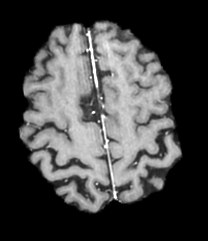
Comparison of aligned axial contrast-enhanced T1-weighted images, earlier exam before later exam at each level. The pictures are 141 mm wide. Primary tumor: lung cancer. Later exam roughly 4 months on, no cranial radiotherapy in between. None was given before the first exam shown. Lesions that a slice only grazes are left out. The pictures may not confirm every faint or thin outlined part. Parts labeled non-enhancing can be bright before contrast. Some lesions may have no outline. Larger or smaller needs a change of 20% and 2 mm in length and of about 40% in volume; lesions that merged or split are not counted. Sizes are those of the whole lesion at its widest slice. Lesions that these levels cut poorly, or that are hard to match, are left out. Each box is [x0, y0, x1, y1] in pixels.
Level 1, earlier: lesion in the right frontal lobe, 3 mm, faint, box [69, 128, 72, 131].
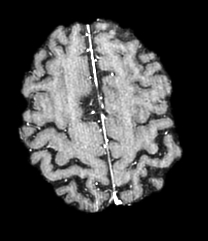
Level 1, later: the lesion in the right frontal lobe measures 2 mm, previously 3 mm (volume 0.008 to 0.002 mL), box [69, 128, 71, 131].
Outlined metastases on the whole exam: one earlier, one now. Their total volume went from 0.008 to 0.002 mL.